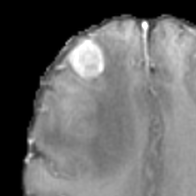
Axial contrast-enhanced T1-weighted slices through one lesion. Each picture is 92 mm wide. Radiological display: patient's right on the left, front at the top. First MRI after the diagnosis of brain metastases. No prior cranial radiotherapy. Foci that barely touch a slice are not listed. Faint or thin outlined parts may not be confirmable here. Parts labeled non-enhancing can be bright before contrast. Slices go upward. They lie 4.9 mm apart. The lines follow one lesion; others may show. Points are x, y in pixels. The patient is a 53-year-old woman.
Slice 1: the lesion has no outline here.
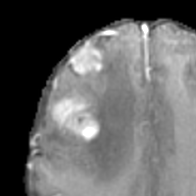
Slice 2: 26 × 19 mm, (72, 114).
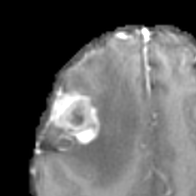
Slice 3: 28 × 23 mm, with a non-enhancing core, (71, 111).
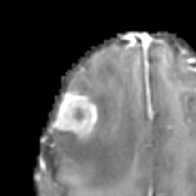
Slice 4: 25 × 24 mm, with a non-enhancing core, (77, 113).
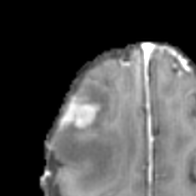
Slice 5: 22 × 18 mm, (78, 113).
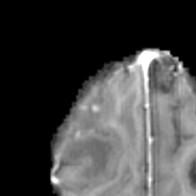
Slice 6: 6 × 6 mm, faint, (95, 108).
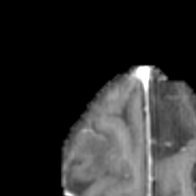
Slice 7: the lesion has no outline here.
- There is an enhancing metastasis in the right frontal lobe.
- It measures 28 × 23 mm in the axial plane and 26 mm in total height, with a volume of 6.3 mL.
- The non-enhancing core makes up 9% of its volume.